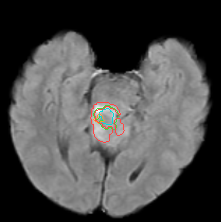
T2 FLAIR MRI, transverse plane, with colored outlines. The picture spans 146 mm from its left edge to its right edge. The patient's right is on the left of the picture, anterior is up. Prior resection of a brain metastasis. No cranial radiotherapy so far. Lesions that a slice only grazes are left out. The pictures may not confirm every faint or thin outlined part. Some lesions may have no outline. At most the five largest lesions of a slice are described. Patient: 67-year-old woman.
Green: tumor; cyan: non-enhancing core; orange: surgical cavity; red: FLAIR-bright signal (edema or treatment change).
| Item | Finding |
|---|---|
| Cavity | on the right, 7 × 6 mm, edema 26 × 20 mm |
| Lesion 1 | outlined tumor tissue in the brainstem, 18 × 14 mm, within the edema around the cavity |